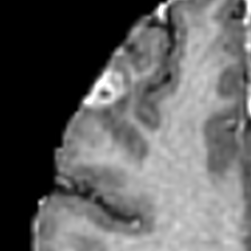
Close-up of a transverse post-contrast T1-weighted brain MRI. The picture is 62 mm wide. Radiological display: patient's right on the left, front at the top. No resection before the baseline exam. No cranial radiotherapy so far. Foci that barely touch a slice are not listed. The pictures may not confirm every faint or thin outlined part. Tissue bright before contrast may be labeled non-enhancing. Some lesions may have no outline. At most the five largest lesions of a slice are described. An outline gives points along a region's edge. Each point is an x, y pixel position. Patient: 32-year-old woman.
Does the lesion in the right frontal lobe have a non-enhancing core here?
Yes, a non-enhancing core is outlined in it.
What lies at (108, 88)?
A metastasis, 11 × 8 mm, lies in the right frontal lobe. It has a non-enhancing center.
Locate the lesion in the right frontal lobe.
Outline 104,71 119,71 124,76 124,93 119,100 96,110 91,87.